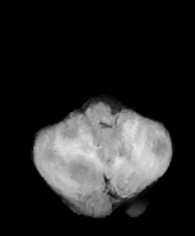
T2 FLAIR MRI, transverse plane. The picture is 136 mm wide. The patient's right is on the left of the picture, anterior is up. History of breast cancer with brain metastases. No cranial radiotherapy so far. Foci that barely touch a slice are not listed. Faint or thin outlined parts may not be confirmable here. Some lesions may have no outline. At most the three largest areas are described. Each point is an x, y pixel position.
{"edema 1": "93 × 59 mm in the right cerebellar hemisphere; (132, 145)"}